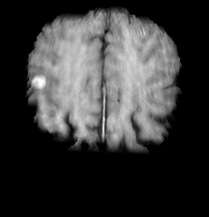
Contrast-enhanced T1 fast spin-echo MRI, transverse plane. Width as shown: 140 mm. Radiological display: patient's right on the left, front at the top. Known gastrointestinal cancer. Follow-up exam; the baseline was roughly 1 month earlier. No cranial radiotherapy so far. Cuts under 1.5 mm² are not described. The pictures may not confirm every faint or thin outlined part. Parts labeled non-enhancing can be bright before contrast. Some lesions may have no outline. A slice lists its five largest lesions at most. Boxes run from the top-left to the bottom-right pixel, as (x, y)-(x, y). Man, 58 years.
There is an enhancing metastasis in the right frontal lobe, measuring 12 × 10 mm. Its center does not enhance. Position: box (31, 77)-(47, 91).